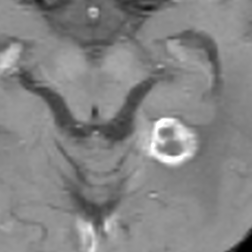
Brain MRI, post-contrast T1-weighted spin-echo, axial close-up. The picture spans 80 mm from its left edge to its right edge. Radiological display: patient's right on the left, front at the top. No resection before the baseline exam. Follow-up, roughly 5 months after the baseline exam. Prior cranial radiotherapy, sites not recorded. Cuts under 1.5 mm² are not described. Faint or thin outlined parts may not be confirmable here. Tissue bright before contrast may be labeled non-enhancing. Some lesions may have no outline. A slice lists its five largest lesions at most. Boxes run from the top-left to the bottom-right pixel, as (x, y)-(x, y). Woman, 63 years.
- A faint lesion, 6 × 5 mm in the part shown, lies in the right temporo-occipital region. In the picture: box (0, 213)-(13, 231).
- An enhancing lesion near the tentorium on the left measures 18 × 17 mm. A rim of enhancement surrounds a non-enhancing core. Position: box (149, 112)-(198, 165).